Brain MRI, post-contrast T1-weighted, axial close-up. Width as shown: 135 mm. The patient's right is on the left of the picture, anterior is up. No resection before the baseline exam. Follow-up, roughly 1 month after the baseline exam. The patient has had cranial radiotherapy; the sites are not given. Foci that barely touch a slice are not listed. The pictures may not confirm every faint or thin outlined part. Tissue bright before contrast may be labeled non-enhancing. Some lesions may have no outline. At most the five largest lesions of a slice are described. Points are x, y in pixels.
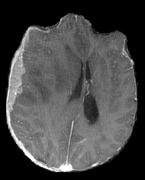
{"lesion 1": "thin, surface-based enhancing metastasis over the right cerebral hemisphere, 134 mm long and up to 13 mm thick; (17, 64)"}